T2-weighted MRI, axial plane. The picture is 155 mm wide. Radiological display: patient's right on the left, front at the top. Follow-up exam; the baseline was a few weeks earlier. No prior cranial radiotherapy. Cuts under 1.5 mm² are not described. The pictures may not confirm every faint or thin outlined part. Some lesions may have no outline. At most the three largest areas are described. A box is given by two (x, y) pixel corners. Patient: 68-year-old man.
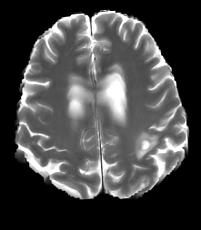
Edema of 25 × 16 mm surrounds a 10 × 8 mm lesion in the left frontoparietal region. Extent of the bright signal: box (135, 131)-(158, 161). An area of bright signal 12 × 10 mm across, in keeping with edema, touches no outlined lesion on this slice. Extent of the bright signal: box (137, 175)-(150, 189).